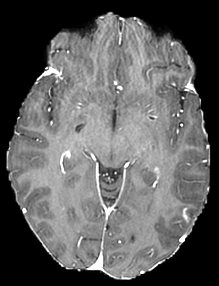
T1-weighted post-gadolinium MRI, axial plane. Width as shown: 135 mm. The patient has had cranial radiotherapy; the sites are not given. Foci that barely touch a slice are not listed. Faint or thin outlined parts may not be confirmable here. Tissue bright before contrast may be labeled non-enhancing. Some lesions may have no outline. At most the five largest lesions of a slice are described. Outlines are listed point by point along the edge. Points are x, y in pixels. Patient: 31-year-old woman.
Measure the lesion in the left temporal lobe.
About 10 × 5 mm.
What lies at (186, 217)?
A metastasis, 10 × 5 mm, lies in the left temporal lobe.